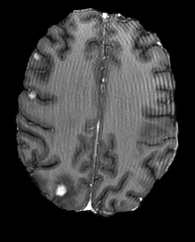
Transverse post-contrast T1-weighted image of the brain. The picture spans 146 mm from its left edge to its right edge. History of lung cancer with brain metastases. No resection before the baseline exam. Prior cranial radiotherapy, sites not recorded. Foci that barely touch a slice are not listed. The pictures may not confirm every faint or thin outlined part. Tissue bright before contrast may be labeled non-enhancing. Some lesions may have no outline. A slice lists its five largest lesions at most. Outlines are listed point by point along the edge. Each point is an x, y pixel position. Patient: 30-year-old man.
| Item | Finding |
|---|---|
| Lesions on this slice | 3 |
| Lesion 1 | enhancing nodule in the right frontal lobe, 6 × 6 mm; outline 30,92 34,92 36,94 36,98 31,99 28,96 |
| Lesion 2 | metastasis in the right frontal lobe, 6 × 4 mm; outline 35,53 38,53 40,57 39,60 36,60 34,58 |
| Lesion 3 | enhancing metastasis in the right parietal lobe, 10 × 8 mm; outline 58,185 66,186 66,193 62,197 56,195 56,189 58,187 |